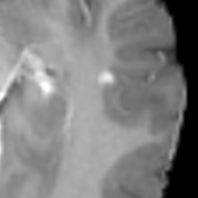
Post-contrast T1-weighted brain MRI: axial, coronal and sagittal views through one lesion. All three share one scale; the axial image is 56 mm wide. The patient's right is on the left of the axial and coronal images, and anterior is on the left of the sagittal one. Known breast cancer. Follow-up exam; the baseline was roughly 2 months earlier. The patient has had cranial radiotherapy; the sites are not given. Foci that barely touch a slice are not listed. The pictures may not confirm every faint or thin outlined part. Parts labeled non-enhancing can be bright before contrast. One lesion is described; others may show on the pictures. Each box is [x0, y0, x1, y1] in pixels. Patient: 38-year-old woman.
Axial: 6 × 5 mm, box [98, 71, 115, 86].
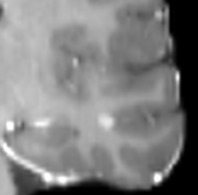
Coronal: 5 × 5 mm, box [98, 113, 115, 130].
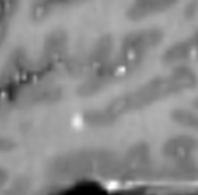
Sagittal: 6 × 5 mm, box [71, 113, 86, 130].
There is an enhancing metastasis in the left temporal lobe. Overall size: 6 × 5 mm axially, 5 mm craniocaudally; volume 0.05 mL.